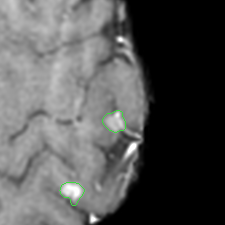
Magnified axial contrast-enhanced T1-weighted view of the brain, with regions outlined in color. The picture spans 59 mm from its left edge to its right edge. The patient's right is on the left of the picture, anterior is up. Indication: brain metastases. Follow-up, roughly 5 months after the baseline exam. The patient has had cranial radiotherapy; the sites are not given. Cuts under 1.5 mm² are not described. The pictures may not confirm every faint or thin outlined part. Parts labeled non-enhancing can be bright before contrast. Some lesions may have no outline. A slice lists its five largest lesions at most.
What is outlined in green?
A metastasis in the left parietal lobe measures 6 × 6 mm. An enhancing lesion, 6 × 6 mm, lies in the left parietal lobe.